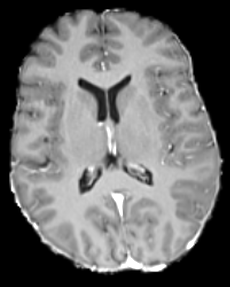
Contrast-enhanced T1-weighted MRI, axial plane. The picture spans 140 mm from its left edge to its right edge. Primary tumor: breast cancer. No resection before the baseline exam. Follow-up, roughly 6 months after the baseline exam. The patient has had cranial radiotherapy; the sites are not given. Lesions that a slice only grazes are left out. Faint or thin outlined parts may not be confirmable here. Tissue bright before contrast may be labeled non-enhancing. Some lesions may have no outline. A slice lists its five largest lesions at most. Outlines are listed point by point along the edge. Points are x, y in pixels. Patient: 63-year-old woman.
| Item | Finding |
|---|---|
| Lesions on this slice | 2 |
| Lesion 1 | thin, surface-based enhancing metastasis on the right, 82 mm from end to end in two parts; parts at outline 13,162 16,165 15,181 13,183 23,209 38,224 40,231 46,235 46,238 52,244 57,245 63,252 78,258 85,265 84,268 75,267 73,261 59,253 55,253 35,232 32,225 27,222 26,217 17,206 15,194 11,191 9,184 9,173 12,171 and outline 93,265 95,265 96,269 92,271 89,268 92,267 |
| Lesion 2 | sheet-like enhancing lesion over the left cerebral hemisphere, 126 mm from end to end in three parts; parts at (206, 115) and outline 212,203 214,203 215,205 214,208 212,209 212,211 210,215 210,219 208,219 204,224 202,234 201,234 198,237 198,239 196,240 195,245 193,246 191,249 185,250 187,247 188,242 191,241 193,237 194,237 195,235 199,232 199,228 202,225 203,218 207,212 207,209 and outline 219,178 219,193 218,194 218,196 215,196 215,188 218,185 |